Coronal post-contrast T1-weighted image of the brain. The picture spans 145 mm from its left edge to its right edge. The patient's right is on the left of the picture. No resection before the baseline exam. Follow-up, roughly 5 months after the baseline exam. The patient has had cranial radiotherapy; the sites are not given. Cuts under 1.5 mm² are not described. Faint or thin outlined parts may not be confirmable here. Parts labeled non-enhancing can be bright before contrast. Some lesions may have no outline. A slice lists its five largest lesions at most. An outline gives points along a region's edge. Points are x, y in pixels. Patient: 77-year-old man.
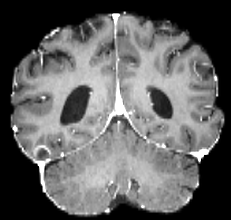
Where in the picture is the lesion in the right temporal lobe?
Outline 37,146 45,146 47,148 49,148 49,149 51,151 51,155 49,155 49,154 47,151 46,151 45,150 44,150 44,149 43,148 39,152 39,153 37,156 37,157 35,157 34,156 34,149.
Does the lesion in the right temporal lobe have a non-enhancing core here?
No non-enhancing core is outlined in it.